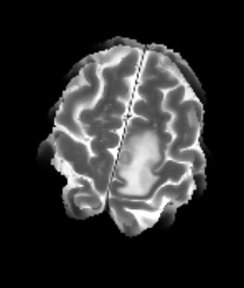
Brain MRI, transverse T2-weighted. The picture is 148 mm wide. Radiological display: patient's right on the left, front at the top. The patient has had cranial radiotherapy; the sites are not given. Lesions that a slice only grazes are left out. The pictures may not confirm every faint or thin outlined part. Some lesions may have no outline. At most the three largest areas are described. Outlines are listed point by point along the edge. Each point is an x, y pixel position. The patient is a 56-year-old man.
A lesion of 7 × 5 mm in the left frontal lobe has surrounding bright signal, in keeping with edema, over 45 × 30 mm. Extent of the bright signal: outline 145,127 154,128 160,137 162,158 155,167 160,178 146,197 125,197 117,193 121,183 116,174 117,162 128,158 122,150 128,134.